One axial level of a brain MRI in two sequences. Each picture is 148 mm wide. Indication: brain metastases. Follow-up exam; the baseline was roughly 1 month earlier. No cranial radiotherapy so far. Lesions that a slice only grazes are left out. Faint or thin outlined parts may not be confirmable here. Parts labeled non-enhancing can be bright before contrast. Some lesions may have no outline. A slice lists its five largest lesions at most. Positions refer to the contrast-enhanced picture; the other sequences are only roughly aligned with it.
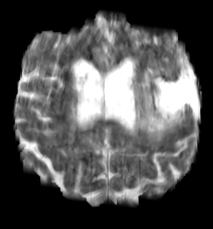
T2-weighted image.
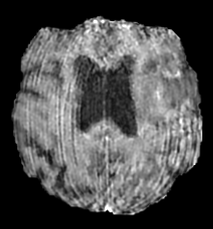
Post-contrast T1-weighted image.
A resection cavity of 32 × 25 mm lies in the left frontal lobe. T2/FLAIR-bright signal of 50 × 36 mm, edema or treatment change, borders it.